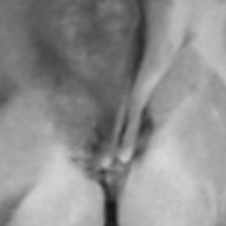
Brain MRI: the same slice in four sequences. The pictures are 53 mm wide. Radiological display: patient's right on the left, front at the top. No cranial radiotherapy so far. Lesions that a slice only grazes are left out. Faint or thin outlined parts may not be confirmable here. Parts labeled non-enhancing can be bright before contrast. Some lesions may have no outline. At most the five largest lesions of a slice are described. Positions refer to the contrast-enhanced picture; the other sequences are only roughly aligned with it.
Unenhanced T1-weighted image.
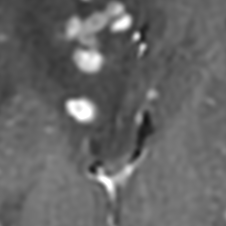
T1-weighted post-gadolinium image.
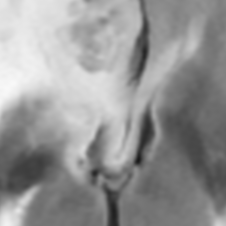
FLAIR image.
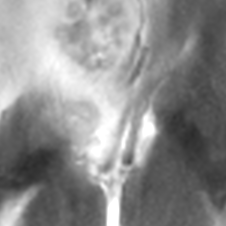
T2-weighted image.
A metastasis, 18 × 14 mm in the part shown, lies near the midline. Bright T2/FLAIR signal (edema) of 46 × 43 mm surrounds it. In the right cerebral hemisphere there is an enhancing metastasis, 8 × 6 mm. It shares the same area of edema.